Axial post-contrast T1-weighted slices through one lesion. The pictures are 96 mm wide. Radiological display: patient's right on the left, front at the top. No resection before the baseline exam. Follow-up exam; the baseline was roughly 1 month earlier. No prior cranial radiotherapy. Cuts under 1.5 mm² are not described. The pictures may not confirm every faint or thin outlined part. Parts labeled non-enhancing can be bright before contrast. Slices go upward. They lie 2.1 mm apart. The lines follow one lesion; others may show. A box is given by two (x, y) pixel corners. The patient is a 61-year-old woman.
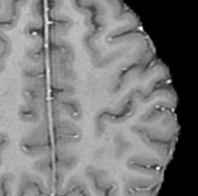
Slice 1: the lesion has no outline here.
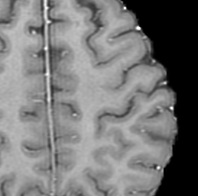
Slice 2: 2 mm, faint, box (85, 120)-(88, 123).
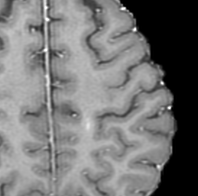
Slice 3: 6 × 4 mm, box (85, 120)-(91, 132).
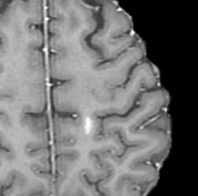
Slice 4: 10 × 5 mm, with a part labeled non-enhancing, box (84, 117)-(94, 137).
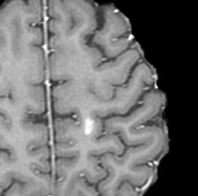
Slice 5: 10 × 6 mm, with a part labeled non-enhancing, box (82, 117)-(94, 137).
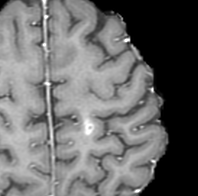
Slice 6: 10 × 6 mm, with a part labeled non-enhancing, box (82, 118)-(94, 139).
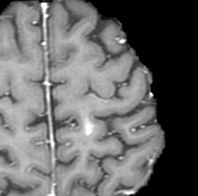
Slice 7: 9 × 6 mm, with a part labeled non-enhancing, box (84, 120)-(94, 137).
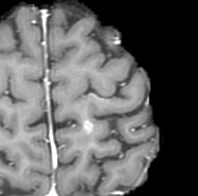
Slice 8: 8 × 6 mm, with a part labeled non-enhancing, box (82, 120)-(94, 136).
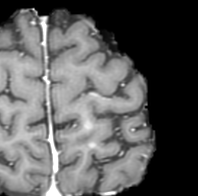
Slice 9: 5 mm, box (84, 121)-(93, 130).
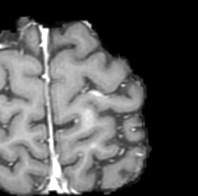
Slice 10: the lesion has no outline here.
- There is a metastatic lesion in the left frontoparietal region.
- Overall size: 10 × 6 mm axially, 17 mm craniocaudally; volume 0.41 mL.
- The part labeled non-enhancing makes up 44% of its volume.